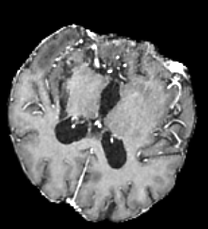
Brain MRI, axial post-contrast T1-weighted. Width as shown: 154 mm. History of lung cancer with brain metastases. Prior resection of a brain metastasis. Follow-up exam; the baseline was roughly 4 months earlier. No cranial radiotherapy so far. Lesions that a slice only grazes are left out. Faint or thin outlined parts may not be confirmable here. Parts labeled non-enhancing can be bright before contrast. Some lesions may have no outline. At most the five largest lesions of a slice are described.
There is a surgical cavity in the right cerebral hemisphere, 16 × 12 mm on this slice. Enhancement along the surgical cavity, 4 mm, lies in the right cerebral hemisphere.